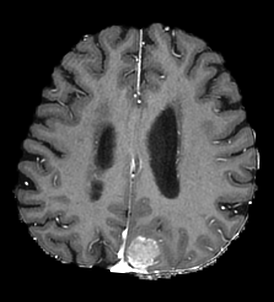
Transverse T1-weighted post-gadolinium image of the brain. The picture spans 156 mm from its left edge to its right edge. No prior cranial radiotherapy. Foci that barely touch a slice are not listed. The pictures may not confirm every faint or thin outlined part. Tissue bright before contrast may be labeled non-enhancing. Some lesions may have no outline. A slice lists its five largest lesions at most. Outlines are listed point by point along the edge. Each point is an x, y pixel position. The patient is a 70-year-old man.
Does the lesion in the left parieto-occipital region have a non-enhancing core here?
No non-enhancing core is outlined in it.
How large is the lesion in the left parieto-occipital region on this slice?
About 22 × 21 mm.
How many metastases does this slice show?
One: 22 × 21 mm in the left parieto-occipital region.